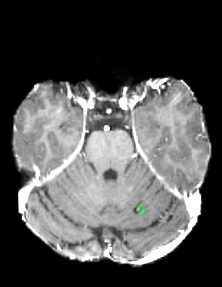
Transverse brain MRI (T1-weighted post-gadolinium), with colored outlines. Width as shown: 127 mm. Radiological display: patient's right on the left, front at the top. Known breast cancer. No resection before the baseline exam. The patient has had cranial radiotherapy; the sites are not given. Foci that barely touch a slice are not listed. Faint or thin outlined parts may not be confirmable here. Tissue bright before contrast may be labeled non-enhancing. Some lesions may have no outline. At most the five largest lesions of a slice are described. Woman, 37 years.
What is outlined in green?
There is a lesion in the left cerebellar hemisphere, measuring 5 mm. It is faint on this slice. A poorly enhancing lesion in the left cerebellar hemisphere measures 4 mm.